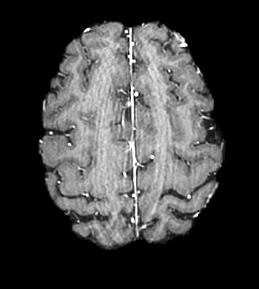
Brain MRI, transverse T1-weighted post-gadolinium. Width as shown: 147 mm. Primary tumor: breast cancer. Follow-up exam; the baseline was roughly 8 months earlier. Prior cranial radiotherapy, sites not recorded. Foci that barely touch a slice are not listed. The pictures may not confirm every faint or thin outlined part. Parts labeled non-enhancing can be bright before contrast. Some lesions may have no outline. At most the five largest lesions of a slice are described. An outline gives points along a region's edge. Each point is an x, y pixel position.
- An enhancing lesion at the surface of the left frontal lobe measures 7 × 3 mm. Location in the picture: outline 175,33 179,33 184,38 184,42 179,41 175,37.